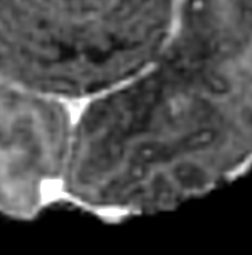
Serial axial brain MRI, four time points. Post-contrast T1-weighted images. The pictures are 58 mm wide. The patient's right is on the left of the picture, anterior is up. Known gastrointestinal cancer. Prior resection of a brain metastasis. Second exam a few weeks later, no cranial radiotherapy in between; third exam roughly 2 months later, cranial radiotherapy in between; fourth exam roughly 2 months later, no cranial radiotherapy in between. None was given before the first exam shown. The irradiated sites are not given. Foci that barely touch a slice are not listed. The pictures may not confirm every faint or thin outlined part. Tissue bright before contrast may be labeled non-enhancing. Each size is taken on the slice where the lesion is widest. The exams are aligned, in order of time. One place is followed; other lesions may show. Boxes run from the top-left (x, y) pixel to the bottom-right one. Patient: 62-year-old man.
First exam: no lesion outlined at this place.
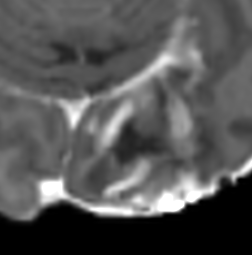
Second exam: 3 mm, 0.005 mL, box (103, 190) to (114, 199).
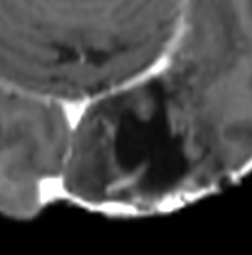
Third exam: surgical cavity.
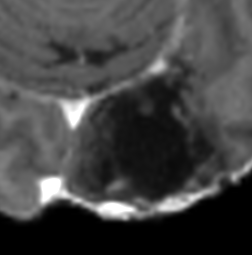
Fourth exam: surgical cavity.
Findings: Target: enhancement along the surgical cavity near the midline. On the second exam, it has newly appeared (3 mm). On the third exam, it has no outline now; it measured 3 mm. On the fourth exam, it still has no outline.